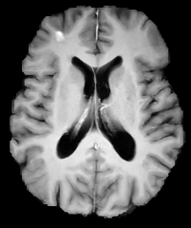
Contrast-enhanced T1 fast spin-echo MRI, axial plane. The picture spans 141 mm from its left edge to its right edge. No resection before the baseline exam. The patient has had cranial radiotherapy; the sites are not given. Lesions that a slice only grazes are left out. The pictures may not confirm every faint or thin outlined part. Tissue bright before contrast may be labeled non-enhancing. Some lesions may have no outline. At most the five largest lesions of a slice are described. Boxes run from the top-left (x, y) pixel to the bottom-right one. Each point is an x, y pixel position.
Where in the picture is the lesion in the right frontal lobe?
Box (55, 31) to (65, 43).
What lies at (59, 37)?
In the right frontal lobe there is an enhancing nodule, 10 × 8 mm.
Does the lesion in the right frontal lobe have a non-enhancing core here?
No non-enhancing core is outlined in it.